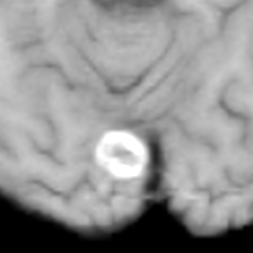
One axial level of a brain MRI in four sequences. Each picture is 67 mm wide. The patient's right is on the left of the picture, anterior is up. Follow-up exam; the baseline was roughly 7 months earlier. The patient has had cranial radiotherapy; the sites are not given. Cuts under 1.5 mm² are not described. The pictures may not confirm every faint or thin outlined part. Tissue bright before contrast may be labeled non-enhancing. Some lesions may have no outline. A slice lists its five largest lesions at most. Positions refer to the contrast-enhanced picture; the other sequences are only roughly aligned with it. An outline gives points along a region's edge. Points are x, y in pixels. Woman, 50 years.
Pre-contrast T1-weighted image.
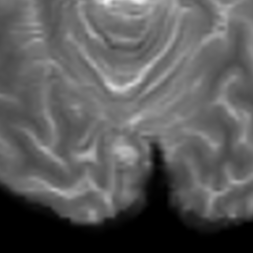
T2-weighted image.
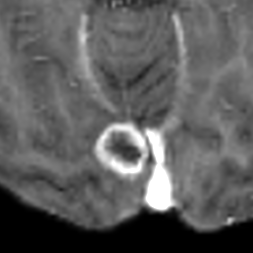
Contrast-enhanced T1-weighted image.
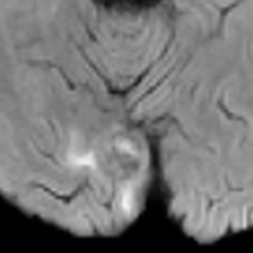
FLAIR image.
A metastatic lesion, 16 × 14 mm, lies near the tentorium on the right. It enhances as a rim around a non-enhancing center. T2/FLAIR-bright signal around it, in keeping with edema, spans 28 × 18 mm. Position: outline (111, 121) (132, 122) (147, 137) (147, 173) (115, 176) (96, 162) (95, 138).